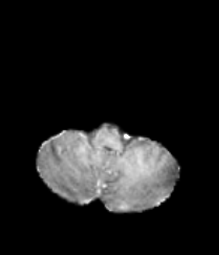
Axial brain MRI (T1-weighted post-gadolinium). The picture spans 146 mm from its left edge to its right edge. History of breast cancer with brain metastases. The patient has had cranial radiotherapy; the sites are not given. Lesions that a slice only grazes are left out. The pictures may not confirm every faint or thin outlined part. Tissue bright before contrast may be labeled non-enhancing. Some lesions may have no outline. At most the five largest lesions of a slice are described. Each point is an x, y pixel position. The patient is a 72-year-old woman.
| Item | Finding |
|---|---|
| Lesion 1 | metastasis in the left cerebellar hemisphere, 8 × 6 mm; (123, 205) |